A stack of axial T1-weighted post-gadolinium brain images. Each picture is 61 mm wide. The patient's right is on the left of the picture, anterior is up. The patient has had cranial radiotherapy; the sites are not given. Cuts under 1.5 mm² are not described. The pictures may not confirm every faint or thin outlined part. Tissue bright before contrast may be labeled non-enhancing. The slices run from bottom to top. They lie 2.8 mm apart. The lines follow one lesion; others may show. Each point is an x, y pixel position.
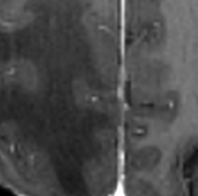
Slice 1: the lesion has no outline here.
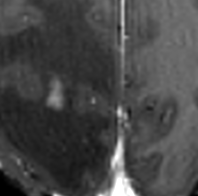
Slice 2: 9 × 6 mm, (55, 98).
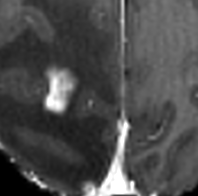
Slice 3: 15 × 11 mm, (60, 84).
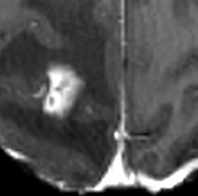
Slice 4: 17 × 14 mm, (64, 86).
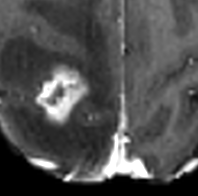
Slice 5: 18 × 15 mm, with a non-enhancing core, (66, 87).
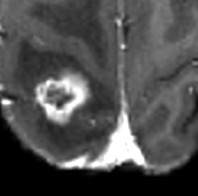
Slice 6: 19 × 17 mm, with a non-enhancing core, (59, 98).
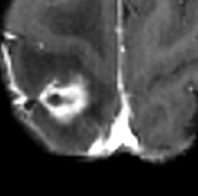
Slice 7: 17 × 14 mm, with a non-enhancing core, (64, 101).
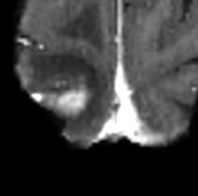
Slice 8: 13 × 9 mm, (74, 100).
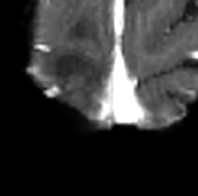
Slice 9: the lesion has no outline here.
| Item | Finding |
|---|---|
| Lesion | metastasis in the right frontoparietal region |
| Size | 19 × 17 mm axial, 20 mm high, 2.6 mL |
| Non-enhancing core | 9% |